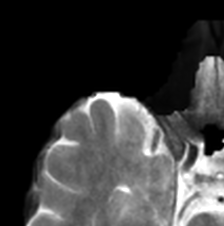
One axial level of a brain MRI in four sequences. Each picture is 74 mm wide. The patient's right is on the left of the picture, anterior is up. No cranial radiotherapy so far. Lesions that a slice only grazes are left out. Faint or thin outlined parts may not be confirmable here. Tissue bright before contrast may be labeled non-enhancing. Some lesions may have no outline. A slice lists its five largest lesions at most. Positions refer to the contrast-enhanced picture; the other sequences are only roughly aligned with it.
T2-weighted image.
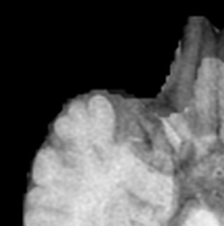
Pre-contrast T1-weighted image.
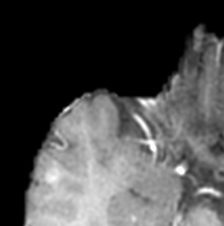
T1-weighted post-gadolinium image.
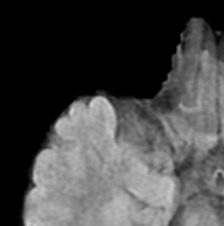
T2 FLAIR image.
There is a metastasis in the right temporal lobe, measuring 6 × 5 mm.